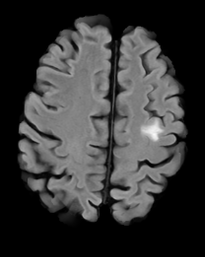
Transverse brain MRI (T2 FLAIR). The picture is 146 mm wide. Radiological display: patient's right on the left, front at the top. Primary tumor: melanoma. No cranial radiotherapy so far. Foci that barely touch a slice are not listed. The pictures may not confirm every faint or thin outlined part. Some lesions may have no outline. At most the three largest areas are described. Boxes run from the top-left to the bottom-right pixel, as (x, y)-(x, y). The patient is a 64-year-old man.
An area of bright signal 17 × 17 mm across, in keeping with edema, touches no outlined lesion on this slice. Extent of the bright signal: box (140, 118)-(164, 141).